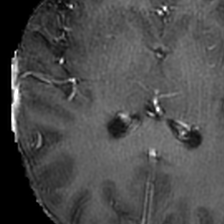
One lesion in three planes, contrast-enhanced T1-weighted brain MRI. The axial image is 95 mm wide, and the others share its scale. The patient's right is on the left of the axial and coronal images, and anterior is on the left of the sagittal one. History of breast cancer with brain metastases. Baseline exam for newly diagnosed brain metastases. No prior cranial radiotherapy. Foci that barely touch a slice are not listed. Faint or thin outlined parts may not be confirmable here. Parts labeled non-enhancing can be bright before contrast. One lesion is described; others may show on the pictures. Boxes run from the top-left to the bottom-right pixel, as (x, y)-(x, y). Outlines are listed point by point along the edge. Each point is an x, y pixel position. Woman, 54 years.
Axial: 37 mm long and up to 4 mm thick, box (11, 55)-(21, 142).
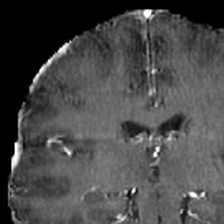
Coronal: 64 mm from end to end in two parts, parts at outline (19, 112) (23, 116) (21, 124) (21, 133) (24, 136) (21, 143) (21, 162) (17, 166) (13, 180) (10, 181) (9, 176) (11, 173) (11, 158) (14, 153) (14, 144) (18, 140) and outline (68, 42) (71, 42) (71, 44) (68, 46) (68, 52) (64, 55) (61, 55) (58, 59) (53, 61) (51, 63) (51, 66) (50, 66) (48, 69) (43, 73) (41, 79) (37, 83) (36, 86) (31, 88) (30, 87) (31, 83) (34, 77) (41, 68) (42, 65) (45, 64) (47, 60) (50, 59) (52, 57) (53, 54) (55, 53) (64, 43) (67, 43).
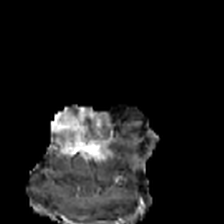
Sagittal: 39 × 23 mm, box (51, 105)-(142, 164).
{"lesion": "thin, surface-based enhancing metastasis over the right cerebral hemisphere", "size": "37 mm in the axial plane and 64 mm in height, 3.1 mL"}